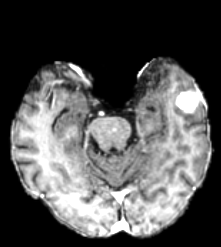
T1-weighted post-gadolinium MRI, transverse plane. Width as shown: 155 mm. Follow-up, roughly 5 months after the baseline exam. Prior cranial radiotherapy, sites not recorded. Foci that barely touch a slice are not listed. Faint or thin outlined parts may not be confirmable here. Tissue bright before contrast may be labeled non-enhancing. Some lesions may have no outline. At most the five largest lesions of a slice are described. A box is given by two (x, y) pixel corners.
An enhancing metastasis, 4 mm, lies in the brainstem. Location in the picture: box (112, 128)-(117, 133).